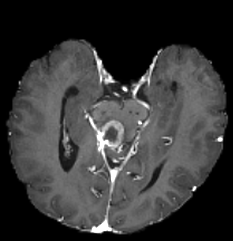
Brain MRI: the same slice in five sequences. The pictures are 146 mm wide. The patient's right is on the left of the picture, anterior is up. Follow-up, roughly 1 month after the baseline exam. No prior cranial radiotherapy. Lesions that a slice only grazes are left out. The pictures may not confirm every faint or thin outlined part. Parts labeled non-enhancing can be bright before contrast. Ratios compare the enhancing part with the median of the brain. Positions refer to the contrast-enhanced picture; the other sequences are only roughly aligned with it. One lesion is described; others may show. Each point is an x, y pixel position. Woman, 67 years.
Post-contrast T1-weighted image.
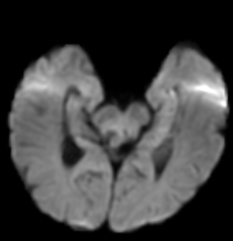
Diffusion-weighted image.
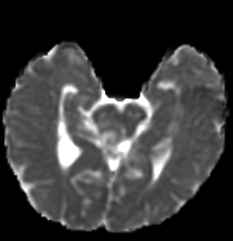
ADC map.
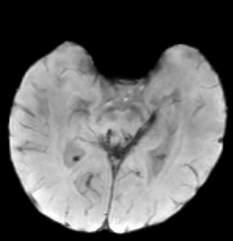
Susceptibility-weighted image.
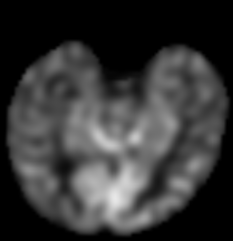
Arterial spin labeling perfusion image.
An enhancing lesion, 20 × 17 mm, lies in the posterior fossa, near the midline. Its center does not enhance. Position: (111, 134). The ADC of the enhancing part is about 1.3 times that of brain. The ASL signal of the enhancing part is about 1.8 times that of brain.